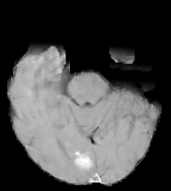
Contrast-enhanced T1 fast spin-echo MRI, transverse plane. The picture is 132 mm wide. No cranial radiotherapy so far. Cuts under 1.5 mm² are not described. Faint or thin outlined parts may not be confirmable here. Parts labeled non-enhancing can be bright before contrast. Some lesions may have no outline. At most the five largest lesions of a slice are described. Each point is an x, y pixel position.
An enhancing lesion, 13 × 9 mm, lies in the right cerebral hemisphere. Location in the picture: (82, 160). A faint lesion, 6 × 4 mm, lies in the left temporal lobe. In the picture: (129, 96).